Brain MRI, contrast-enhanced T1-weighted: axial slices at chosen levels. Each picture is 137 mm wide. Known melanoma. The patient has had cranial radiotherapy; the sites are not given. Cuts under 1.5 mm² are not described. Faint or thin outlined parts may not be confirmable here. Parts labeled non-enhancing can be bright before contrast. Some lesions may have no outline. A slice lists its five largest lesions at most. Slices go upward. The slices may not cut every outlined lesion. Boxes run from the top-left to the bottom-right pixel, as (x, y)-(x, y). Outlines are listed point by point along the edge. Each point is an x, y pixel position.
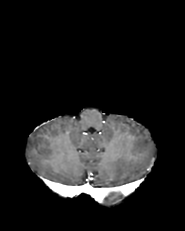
Slice 1: No lesion marked on this slice.
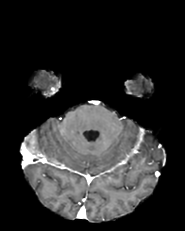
Slice 2: Enhancing nodule in the right temporal lobe, 4 mm.
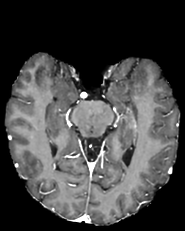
Slice 3: No metastasis is outlined at this level.
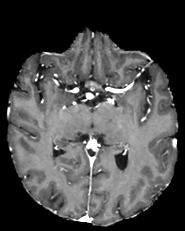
Slice 4: Poorly enhancing lesion in the right parieto-occipital region, 2 mm, box (60, 169)-(63, 172).
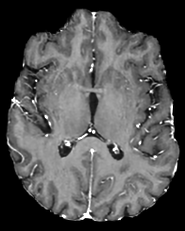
Slice 5: No lesion marked on this slice.
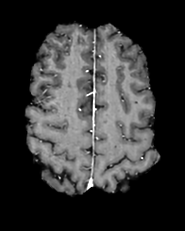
Slice 6: No metastasis is outlined at this level.
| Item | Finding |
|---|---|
| Metastases | 2, total 0.05 mL |
| Largest by volume | 4 mm in the right temporal lobe |